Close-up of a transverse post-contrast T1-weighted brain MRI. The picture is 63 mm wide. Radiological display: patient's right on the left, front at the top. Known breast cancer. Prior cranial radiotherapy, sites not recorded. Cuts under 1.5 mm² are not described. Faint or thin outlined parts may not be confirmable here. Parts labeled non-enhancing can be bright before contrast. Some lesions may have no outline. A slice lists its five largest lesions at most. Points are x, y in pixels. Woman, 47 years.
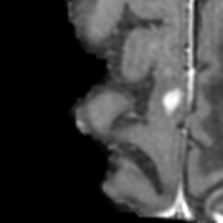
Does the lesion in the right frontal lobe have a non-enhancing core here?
No non-enhancing core is outlined in it.
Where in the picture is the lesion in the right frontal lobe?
(172, 99).